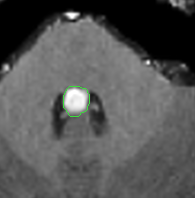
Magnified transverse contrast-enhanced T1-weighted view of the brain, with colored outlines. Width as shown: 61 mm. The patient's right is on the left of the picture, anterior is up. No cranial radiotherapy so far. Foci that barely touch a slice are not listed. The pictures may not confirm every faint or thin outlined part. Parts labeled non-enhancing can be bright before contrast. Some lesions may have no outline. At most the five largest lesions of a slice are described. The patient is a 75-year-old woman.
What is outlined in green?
Near the midline there is an enhancing nodule, 10 × 9 mm.